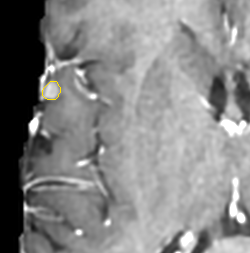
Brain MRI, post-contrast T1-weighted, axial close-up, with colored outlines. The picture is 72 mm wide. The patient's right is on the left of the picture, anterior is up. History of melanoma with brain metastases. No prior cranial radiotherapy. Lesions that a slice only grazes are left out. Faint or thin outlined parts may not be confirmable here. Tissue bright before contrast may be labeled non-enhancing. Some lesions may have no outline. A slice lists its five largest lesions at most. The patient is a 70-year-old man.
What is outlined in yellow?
There is an enhancing metastasis in the right frontal lobe, measuring 6 × 5 mm.